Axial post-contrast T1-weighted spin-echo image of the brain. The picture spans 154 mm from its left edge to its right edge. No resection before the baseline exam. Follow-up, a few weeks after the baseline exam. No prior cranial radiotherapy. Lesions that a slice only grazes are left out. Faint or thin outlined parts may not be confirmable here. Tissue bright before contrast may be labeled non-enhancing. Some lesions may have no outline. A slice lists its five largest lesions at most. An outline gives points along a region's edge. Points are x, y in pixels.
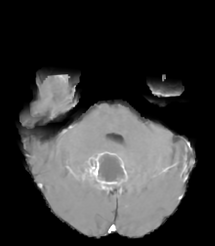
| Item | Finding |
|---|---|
| Lesion 1 | enhancing mass in the medial cerebellum, mostly on the right, 32 × 28 mm, rim-enhancing; outline (105, 150) (121, 155) (129, 172) (129, 178) (120, 185) (106, 185) (108, 189) (102, 188) (86, 170) (90, 166) (90, 159) |